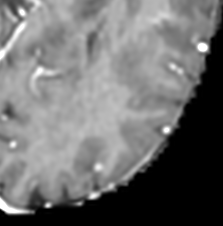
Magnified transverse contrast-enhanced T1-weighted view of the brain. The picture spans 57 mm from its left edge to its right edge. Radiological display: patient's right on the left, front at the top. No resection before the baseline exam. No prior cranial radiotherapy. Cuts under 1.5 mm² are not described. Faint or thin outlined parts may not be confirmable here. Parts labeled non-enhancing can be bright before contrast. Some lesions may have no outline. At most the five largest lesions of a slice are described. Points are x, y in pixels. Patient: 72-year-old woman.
Findings: There is an enhancing nodule in the left parieto-occipital region, measuring 2 mm. Position: (98, 167).
Impression: Enhancing lesion in the left parieto-occipital region.